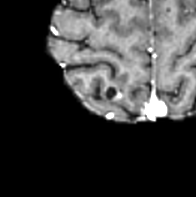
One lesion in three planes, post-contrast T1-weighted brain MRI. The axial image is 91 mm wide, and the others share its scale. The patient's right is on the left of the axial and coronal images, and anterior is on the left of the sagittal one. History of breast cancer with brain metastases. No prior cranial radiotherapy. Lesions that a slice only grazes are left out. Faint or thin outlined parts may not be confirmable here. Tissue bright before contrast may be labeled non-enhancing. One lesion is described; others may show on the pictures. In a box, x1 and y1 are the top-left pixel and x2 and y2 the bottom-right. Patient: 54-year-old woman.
Axial: 11 × 8 mm, box x1=102 y1=82 x2=124 y2=100.
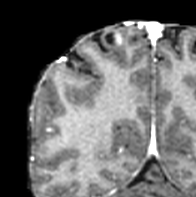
Coronal: 11 × 8 mm, box x1=102 y1=31 x2=124 y2=46.
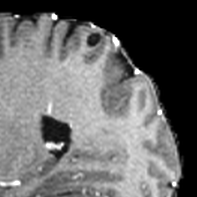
Sagittal: 12 × 8 mm, faint, box x1=82 y1=31 x2=105 y2=48.
Findings: The images show a ring-enhancing lesion in the right parietal lobe. It measures 11 × 8 mm in the axial plane and 8 mm in total height, with a volume of 0.33 mL. About 43% of the lesion does not enhance.